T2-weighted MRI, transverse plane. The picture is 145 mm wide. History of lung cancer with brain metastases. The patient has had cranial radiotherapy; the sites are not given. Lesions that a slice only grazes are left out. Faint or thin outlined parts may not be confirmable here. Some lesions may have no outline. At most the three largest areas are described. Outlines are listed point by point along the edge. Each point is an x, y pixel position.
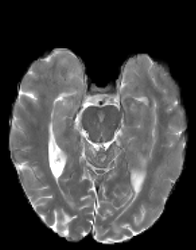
Edema of 12 × 11 mm is seen at this level, with no outlined lesion in it. Extent of the bright signal: outline 114,224 120,224 123,227 127,228 127,235 124,236 120,240 117,240 114,237 114,230 113,229. A lesion of 4 mm in the right temporal lobe has surrounding bright signal, in keeping with edema, over 7 × 6 mm. Extent of the bright signal: outline 63,57 68,57 70,60 70,63 69,64 63,64 61,62 66,60 65,58 61,59.